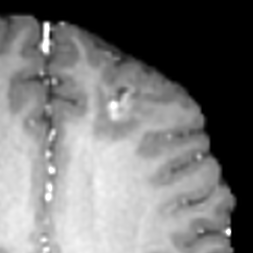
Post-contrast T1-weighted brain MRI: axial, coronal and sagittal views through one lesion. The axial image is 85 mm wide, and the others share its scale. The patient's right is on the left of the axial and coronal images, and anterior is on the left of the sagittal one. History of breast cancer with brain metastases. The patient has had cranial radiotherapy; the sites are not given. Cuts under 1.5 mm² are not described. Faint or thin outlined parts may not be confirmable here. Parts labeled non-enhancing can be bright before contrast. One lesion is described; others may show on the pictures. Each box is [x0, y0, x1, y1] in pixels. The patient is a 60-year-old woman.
Axial: 10 × 9 mm, box [106, 95, 129, 120].
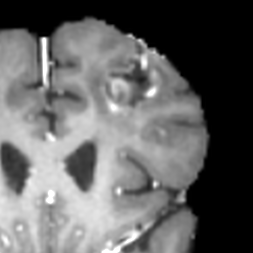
Coronal: 9 × 6 mm, faint, box [106, 99, 131, 116].
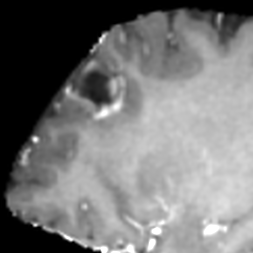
Sagittal: 12 mm long and up to 5 mm thick, box [93, 96, 123, 120].
The images show enhancement along the surgical cavity in the left frontal lobe. It extends over 10 mm in the axial plane and 12 mm in height; volume 0.20 mL.